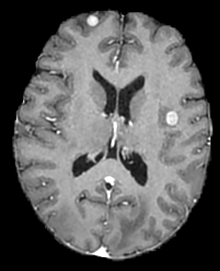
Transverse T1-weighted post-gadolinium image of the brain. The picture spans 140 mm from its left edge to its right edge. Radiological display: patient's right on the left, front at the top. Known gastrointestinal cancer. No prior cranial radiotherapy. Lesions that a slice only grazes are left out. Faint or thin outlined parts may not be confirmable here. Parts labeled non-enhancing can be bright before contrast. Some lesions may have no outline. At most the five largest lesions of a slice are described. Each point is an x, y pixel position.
This slice shows two metastases. An enhancing nodule in the right frontal lobe measures 8 × 8 mm. Location in the picture: (92, 20). In the left fronto-insular region there is an enhancing metastasis, 10 × 10 mm. Position: (172, 117).